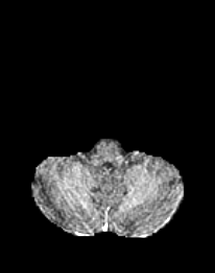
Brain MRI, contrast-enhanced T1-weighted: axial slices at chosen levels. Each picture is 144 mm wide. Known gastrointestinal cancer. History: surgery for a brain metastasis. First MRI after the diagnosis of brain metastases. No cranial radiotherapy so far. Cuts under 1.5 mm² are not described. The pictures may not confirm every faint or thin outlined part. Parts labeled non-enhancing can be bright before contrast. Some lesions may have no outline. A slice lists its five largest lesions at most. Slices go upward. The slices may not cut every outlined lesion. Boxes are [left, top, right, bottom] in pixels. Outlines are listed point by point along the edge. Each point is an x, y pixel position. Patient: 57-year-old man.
Slice 1: No metastasis is outlined at this level.
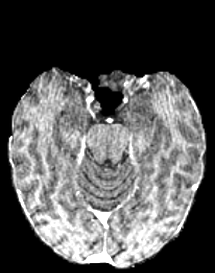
Slice 2: No lesion marked on this slice.
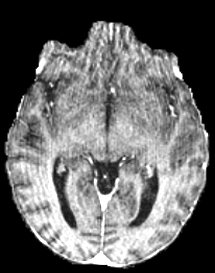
Slice 3: No metastasis is outlined at this level.
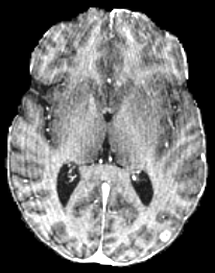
Slice 4: Enhancing nodule in the left parieto-occipital region, 10 × 7 mm.
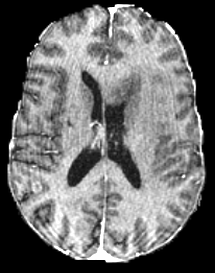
Slice 5: Enhancing metastasis in the right temporoparietal region, 8 × 8 mm.
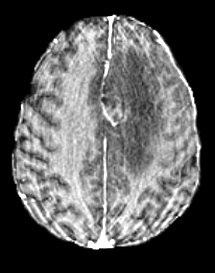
Slice 6: Enhancement along the surgical cavity near the midline, 21 × 17 mm in four parts; enhancement along the surgical cavity in the paramedian frontal region, 4 mm; surgical cavity in the left cerebral hemisphere, 24 × 13 mm.
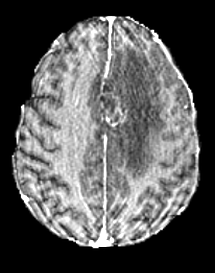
Slice 7: Enhancement along the surgical cavity near the midline, 24 × 17 mm in three parts; surgical cavity in the left cerebral hemisphere, 24 × 13 mm.
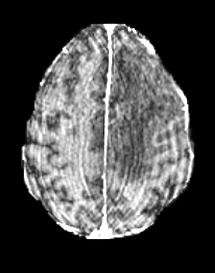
Slice 8: Enhancement along the surgical cavity near the midline, 14 mm long and up to 4 mm thick; surgical cavity in the left cerebral hemisphere, 12 × 6 mm.
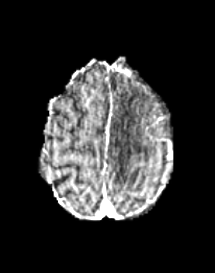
Slice 9: No metastasis recorded here.
{"metastases": "2, total 0.47 mL", "largest by volume": "10 × 7 mm in the left parieto-occipital region", "cavity": "in the left cerebral hemisphere, 25 × 13 mm, with 0.69 mL of enhancing tissue at its margin"}